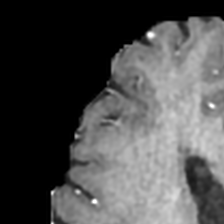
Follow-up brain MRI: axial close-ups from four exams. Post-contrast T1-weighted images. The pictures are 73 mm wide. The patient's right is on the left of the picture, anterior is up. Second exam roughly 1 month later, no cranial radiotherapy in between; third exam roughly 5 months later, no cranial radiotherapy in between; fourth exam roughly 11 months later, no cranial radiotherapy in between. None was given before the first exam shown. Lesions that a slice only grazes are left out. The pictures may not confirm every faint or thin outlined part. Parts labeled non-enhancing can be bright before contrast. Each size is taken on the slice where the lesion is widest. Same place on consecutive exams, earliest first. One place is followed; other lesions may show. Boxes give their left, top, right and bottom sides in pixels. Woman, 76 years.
First exam: 4 mm, 0.02 mL, box left=145, top=30, right=156, bottom=40.
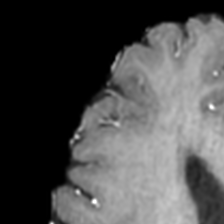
Second exam: no lesion outlined at this place.
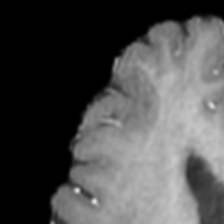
Third exam: no lesion outlined at this place.
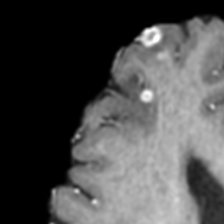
Fourth exam: 8 × 7 mm, 0.19 mL, box left=141, top=25, right=163, bottom=47.
The images follow a metastasis in the right frontal region. On the second exam, it is no longer outlined (previously 4 mm). On the third exam, it still has no outline. On the fourth exam, it has an outline again (8 mm).